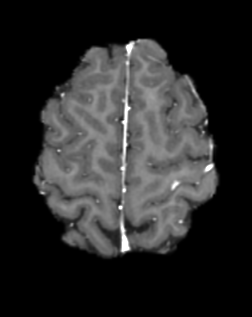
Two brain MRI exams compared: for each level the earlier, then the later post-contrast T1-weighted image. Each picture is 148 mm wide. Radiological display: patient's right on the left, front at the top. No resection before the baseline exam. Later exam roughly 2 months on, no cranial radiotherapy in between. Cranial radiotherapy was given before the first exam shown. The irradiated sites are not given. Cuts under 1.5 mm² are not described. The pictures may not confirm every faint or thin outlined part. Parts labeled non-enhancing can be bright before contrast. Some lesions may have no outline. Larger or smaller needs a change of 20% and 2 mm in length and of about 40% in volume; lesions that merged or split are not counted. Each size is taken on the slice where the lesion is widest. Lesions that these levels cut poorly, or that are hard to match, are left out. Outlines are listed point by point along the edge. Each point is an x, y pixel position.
Level 1, earlier: lesion in the left frontoparietal region, 9 mm, outline 175,179 182,180 182,183 180,184 178,187 174,190 174,191 171,191 170,188.
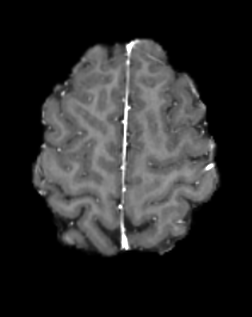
Level 1, later: the lesion in the left frontoparietal region is no longer outlined (previously 9 mm).
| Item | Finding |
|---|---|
| Outlined metastases | 1 earlier, 0 later |
| Their volume | 0.16 to 0 mL |
| Changes | one no longer outlined |